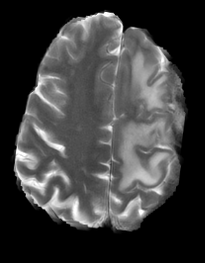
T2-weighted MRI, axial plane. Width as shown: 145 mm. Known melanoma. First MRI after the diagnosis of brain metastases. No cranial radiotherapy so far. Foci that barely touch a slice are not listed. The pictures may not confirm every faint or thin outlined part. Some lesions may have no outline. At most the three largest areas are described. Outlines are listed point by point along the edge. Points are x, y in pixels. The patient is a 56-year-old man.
Edema of 59 × 41 mm is seen at this level, with no outlined lesion in it. Extent of the bright signal: outline 159,119 165,119 171,124 173,128 171,137 174,140 174,146 160,144 154,135 150,138 148,146 141,147 138,152 144,159 147,159 156,152 170,152 173,154 173,159 160,168 163,177 159,184 145,186 138,183 128,192 122,191 120,187 121,168 124,163 120,146 122,133 130,123 148,124. Edema of 44 × 36 mm is seen at this level, with no outlined lesion in it. Extent of the bright signal: outline 140,53 155,74 166,72 170,77 169,95 172,99 166,110 146,111 125,102 125,77 130,74 131,62. Bright signal of 4 mm, edema or treatment change, borders a 5 × 3 mm lesion at the surface of the right frontal region. Extent of the bright signal: outline 102,14 104,14 104,15 106,18 105,19 102,19 101,18 101,15.